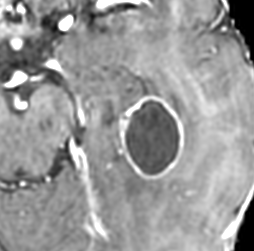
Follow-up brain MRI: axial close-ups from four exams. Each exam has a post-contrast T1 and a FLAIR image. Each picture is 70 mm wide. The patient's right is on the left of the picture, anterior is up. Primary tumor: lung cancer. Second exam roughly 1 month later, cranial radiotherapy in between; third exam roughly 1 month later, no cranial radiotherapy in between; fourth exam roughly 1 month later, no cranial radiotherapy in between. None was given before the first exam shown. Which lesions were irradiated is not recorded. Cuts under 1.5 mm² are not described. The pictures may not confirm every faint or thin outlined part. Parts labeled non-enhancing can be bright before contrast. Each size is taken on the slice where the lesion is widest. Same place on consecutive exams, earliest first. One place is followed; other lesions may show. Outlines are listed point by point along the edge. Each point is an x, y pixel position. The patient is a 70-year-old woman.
First exam: 24 × 19 mm, 4.1 mL, outline (143, 93) (168, 96) (187, 125) (184, 160) (157, 182) (130, 170) (118, 151) (118, 118).
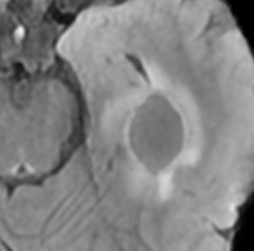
First exam, FLAIR: edema 21 × 7 mm at this level, 2.4 mL in all.
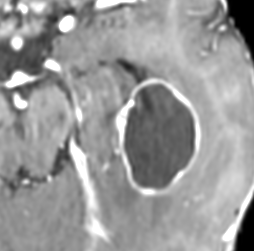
Second exam: 34 × 24 mm, 9.9 mL, outline (148, 74) (176, 83) (202, 117) (200, 159) (171, 194) (150, 200) (123, 176) (113, 125).
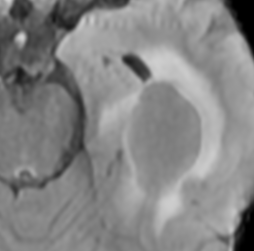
Second exam, FLAIR: edema 49 × 26 mm at this level, 5.9 mL in all.
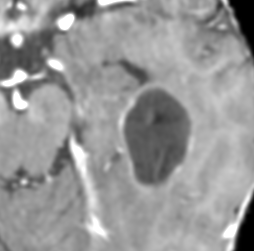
Third exam: 31 × 23 mm, 6.7 mL, faint, outline (146, 85) (167, 85) (195, 116) (192, 162) (155, 197) (132, 191) (114, 150) (116, 115).
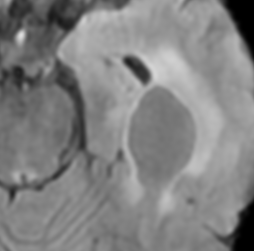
Third exam, FLAIR: edema 35 × 15 mm at this level, 2.7 mL in all.
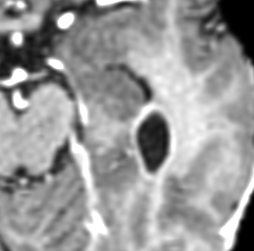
Fourth exam: 22 × 14 mm, 2.3 mL, faint, outline (152, 97) (179, 130) (179, 152) (157, 182) (139, 176) (128, 150) (129, 122).
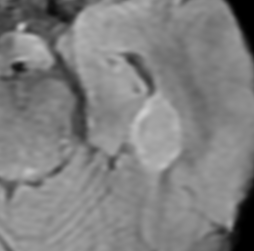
Fourth exam, FLAIR: edema 16 × 5 mm at this level, 0.61 mL in all.
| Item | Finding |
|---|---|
| Lesion | lesion in the left temporo-insular region |
| Second exam | is larger: 34 mm, previously 24 mm |
| Third exam | measures 31 mm against 34 mm before (volume 9.9 to 6.7 mL) |
| Fourth exam | has shrunk from 31 to 22 mm (volume 6.7 to 2.3 mL) |
| Edema | decreased, 2.4 to 0.61 mL |